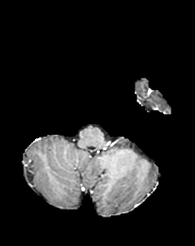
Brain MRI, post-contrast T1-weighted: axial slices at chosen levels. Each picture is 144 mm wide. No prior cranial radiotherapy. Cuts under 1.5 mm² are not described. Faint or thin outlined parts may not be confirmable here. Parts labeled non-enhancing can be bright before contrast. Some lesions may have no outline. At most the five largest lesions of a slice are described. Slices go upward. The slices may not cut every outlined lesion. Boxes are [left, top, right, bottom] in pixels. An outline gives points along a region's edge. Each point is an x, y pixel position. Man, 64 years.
Slice 1: No metastasis is outlined at this level.
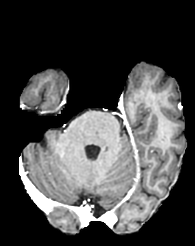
Slice 2: No metastasis recorded here.
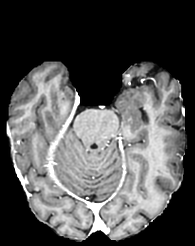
Slice 3: Enhancing lesion near the tentorium on the right, 5 × 4 mm, box [33, 187, 40, 192].
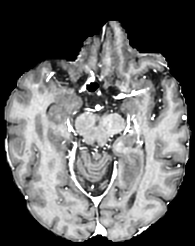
Slice 4: No metastasis recorded here.
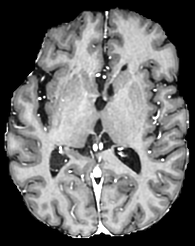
Slice 5: No metastasis recorded here.
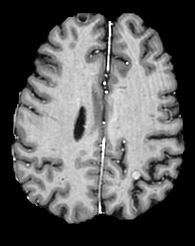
Slice 6: Metastasis in the left parietal lobe, 7 × 7 mm, box [132, 172, 140, 180].
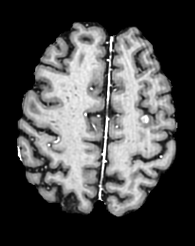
Slice 7: Enhancing metastasis in the left frontal lobe, 8 × 7 mm, box [140, 115, 149, 123].
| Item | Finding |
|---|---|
| Metastases | 3, total 0.34 mL |
| Largest by volume | 8 × 7 mm in the left frontal lobe |